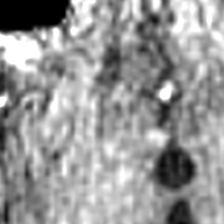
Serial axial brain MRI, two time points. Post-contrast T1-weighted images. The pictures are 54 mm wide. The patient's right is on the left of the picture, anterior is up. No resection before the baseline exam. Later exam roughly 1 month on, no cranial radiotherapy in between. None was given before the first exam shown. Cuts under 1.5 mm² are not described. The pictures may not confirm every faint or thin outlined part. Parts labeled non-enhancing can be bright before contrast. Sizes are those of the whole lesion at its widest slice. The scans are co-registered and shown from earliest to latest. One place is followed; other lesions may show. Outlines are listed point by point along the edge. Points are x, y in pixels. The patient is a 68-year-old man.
First exam: 7 × 5 mm, 0.07 mL, outline (147, 129) (164, 130) (170, 143) (163, 147) (151, 144) (144, 137).
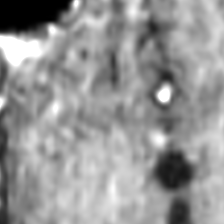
Second exam: 6 × 5 mm, 0.05 mL, outline (153, 129) (164, 130) (170, 136) (163, 150) (155, 149) (150, 140).
{"lesion": "lesion near the midline", "second exam": "measures 6 mm, previously 7 mm (volume 0.07 to 0.05 mL)"}